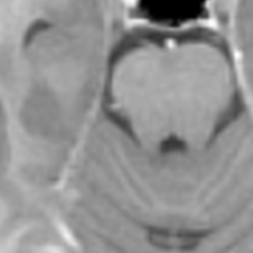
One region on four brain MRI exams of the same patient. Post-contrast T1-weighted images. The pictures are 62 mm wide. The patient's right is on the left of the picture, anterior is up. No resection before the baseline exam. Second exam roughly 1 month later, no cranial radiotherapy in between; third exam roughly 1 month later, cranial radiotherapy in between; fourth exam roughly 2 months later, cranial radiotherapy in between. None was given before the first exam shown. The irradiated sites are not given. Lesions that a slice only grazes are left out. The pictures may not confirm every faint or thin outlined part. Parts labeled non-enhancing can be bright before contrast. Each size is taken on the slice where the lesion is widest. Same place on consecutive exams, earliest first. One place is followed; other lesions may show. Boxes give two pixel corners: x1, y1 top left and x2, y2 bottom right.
First exam: 4 mm, 0.02 mL, faint, box x1=65 y1=189 x2=79 y2=201.
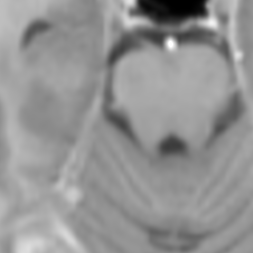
Second exam: 5 × 4 mm, 0.04 mL, faint, box x1=65 y1=188 x2=84 y2=203.
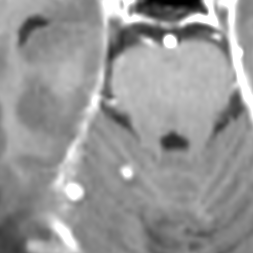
Third exam: 5 × 4 mm, 0.04 mL, box x1=67 y1=183 x2=84 y2=200.
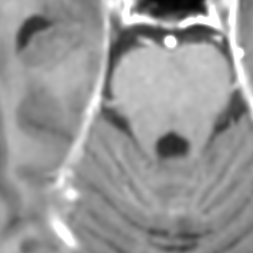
Fourth exam: 5 × 3 mm, 0.03 mL, box x1=64 y1=189 x2=81 y2=203.
- Target: a metastasis near the tentorium on the right.
- On the second exam, it measures 5 mm, previously 4 mm (volume 0.02 to 0.04 mL).
- On the third exam, it measures 5 mm, previously 5 mm (volume 0.04 to 0.04 mL).
- On the fourth exam, it measures 5 mm against 5 mm before (volume 0.04 to 0.03 mL).